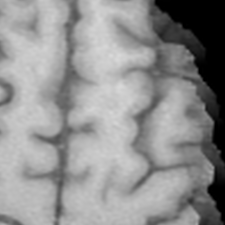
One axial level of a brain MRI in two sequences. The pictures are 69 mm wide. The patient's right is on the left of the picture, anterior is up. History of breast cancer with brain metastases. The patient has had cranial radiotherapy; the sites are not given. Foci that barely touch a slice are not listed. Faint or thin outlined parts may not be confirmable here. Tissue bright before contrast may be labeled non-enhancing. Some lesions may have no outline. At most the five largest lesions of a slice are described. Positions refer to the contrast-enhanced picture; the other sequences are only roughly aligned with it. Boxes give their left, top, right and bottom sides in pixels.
Unenhanced T1-weighted image.
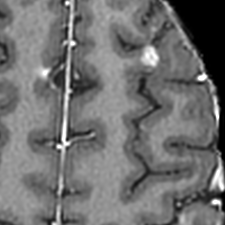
Contrast-enhanced T1-weighted image.
Findings: In the right frontal lobe there is an enhancing metastasis, 5 mm. In the picture: box left=36, top=66, right=50, bottom=80. There is an enhancing metastasis in the left frontal lobe, measuring 7 × 6 mm. In the picture: box left=141, top=46, right=160, bottom=67. There is an enhancing lesion in the left frontoparietal region, measuring 5 mm. In the picture: box left=216, top=173, right=224, bottom=189.
Impression: Multiple brain metastases.